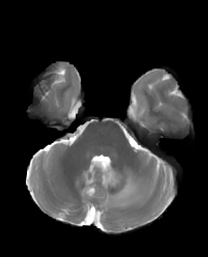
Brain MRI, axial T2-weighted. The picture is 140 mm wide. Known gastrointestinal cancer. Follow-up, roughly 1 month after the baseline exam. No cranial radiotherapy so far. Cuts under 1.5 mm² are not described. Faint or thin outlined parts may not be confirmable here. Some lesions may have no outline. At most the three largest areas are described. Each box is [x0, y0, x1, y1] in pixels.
- A lesion of 12 × 11 mm in the right cerebellar hemisphere has surrounding bright signal, in keeping with edema, over 51 × 31 mm. Extent of the bright signal: box [74, 170, 147, 212].